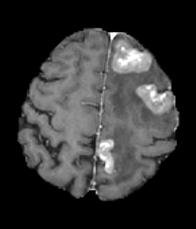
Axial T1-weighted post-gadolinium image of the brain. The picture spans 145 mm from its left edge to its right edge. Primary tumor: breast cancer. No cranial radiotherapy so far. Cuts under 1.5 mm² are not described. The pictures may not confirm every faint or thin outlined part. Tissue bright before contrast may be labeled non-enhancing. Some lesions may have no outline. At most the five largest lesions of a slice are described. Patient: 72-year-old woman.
Three metastases lie at this level. In the left frontoparietal region there is a metastasis, 26 × 14 mm. An enhancing mass in the left frontal lobe measures 32 × 27 mm. An enhancing mass in the left frontal lobe measures 30 × 21 mm.